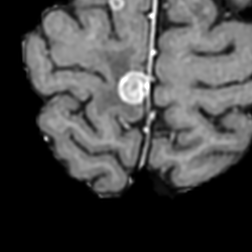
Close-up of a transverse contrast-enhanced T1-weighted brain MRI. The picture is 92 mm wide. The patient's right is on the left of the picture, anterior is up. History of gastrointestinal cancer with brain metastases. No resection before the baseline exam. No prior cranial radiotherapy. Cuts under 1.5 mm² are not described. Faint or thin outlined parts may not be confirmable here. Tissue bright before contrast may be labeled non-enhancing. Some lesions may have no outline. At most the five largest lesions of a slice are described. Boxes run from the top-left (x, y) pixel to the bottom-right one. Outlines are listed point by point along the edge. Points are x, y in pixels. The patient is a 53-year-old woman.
Findings: An enhancing lesion, 7 × 5 mm in the part shown, lies in the right frontal lobe. A non-enhancing core lies within it. Position: outline 108,0 126,0 126,6 119,11 113,11. There is a metastasis in the right frontoparietal region, measuring 14 × 12 mm. It is partly non-enhancing. In the picture: outline 130,69 142,69 150,78 149,97 135,107 117,95 120,78. A lesion, 3 mm, lies in the left frontal lobe. It is faint on this slice. In the picture: box (202, 7) to (211, 15).
Impression: Multiple brain metastases.